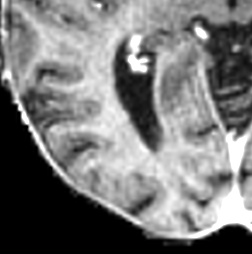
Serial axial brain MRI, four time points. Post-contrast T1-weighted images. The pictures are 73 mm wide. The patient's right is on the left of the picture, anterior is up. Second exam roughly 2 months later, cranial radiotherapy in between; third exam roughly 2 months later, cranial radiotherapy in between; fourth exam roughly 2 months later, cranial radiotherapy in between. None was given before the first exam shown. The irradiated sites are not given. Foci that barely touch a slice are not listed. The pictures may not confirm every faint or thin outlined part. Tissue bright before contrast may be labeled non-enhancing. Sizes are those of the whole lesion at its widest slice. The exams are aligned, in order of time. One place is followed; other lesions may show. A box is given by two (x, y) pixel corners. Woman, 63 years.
First exam: no lesion outlined at this place.
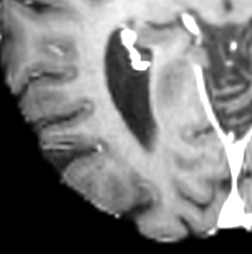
Second exam: no lesion outlined at this place.
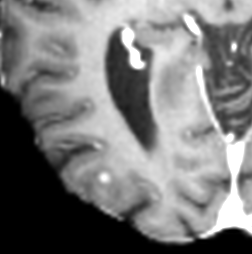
Third exam: 4 mm, 0.02 mL, box (96, 173)-(111, 183).
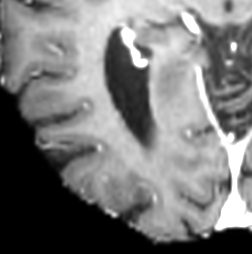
Fourth exam: 3 mm, 0.006 mL, faint, box (101, 176)-(108, 183).
Findings: A metastasis in the right parieto-occipital region is followed. On the second exam, it has no outline yet. On the third exam, it has newly appeared (4 mm). On the fourth exam, it measures 3 mm, previously 4 mm (volume 0.02 to 0.006 mL).
Impression: New lesion in the right parieto-occipital region.